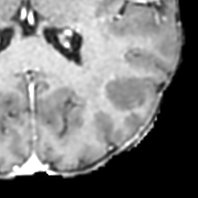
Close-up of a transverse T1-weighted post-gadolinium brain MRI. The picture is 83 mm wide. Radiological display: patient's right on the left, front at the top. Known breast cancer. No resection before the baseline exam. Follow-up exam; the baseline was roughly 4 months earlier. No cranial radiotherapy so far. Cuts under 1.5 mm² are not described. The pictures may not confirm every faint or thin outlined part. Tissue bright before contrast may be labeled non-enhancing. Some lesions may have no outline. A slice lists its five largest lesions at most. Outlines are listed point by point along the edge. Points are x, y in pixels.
Findings: There is a sheet-like enhancing lesion over the left parieto-occipital region, measuring 32 mm from end to end in two parts. Location in the picture: parts at outline (100, 162) (104, 162) (104, 164) (100, 167) (97, 167) (96, 168) (93, 168) (95, 167) (97, 165) (97, 164) and outline (150, 117) (150, 122) (145, 126) (145, 129) (139, 134) (139, 137) (141, 141) (138, 142) (135, 140) (132, 142) (124, 150) (120, 150) (120, 147) (125, 142) (132, 138) (138, 132) (139, 128) (145, 124).
Impression: Plaque-like enhancing deposit over the left parieto-occipital region.